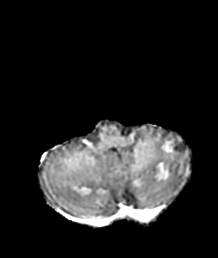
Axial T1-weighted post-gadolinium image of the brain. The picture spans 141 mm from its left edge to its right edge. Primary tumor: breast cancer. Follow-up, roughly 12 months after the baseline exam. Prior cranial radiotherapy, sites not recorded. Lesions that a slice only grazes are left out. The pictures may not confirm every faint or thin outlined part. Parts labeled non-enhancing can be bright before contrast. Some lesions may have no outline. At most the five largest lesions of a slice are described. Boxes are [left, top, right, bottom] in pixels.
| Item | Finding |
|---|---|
| Lesions on this slice | 5 |
| Lesion 1 | enhancing metastasis in the right cerebellar hemisphere, 22 × 8 mm in two parts; parts at box [72, 184, 92, 196] and box [96, 187, 106, 195] |
| Lesion 2 | metastasis in the right cerebellar hemisphere, 4 mm; box [95, 200, 100, 204] |
| Lesion 3 | enhancing lesion in the left cerebellar hemisphere, 8 × 6 mm; box [133, 179, 144, 188] |
| Lesion 4 | enhancing lesion in the left cerebellar hemisphere, 13 × 10 mm; box [154, 162, 170, 181] |
| Lesion 5 | enhancing nodule in the left cerebellar hemisphere, 9 × 8 mm; box [162, 140, 174, 153] |